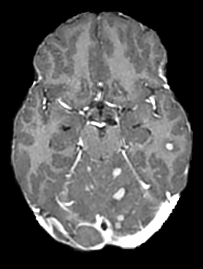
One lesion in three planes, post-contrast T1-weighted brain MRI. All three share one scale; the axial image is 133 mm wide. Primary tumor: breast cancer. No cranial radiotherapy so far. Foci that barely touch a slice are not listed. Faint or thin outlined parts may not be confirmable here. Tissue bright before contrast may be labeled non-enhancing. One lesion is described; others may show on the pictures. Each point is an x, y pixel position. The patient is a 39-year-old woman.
Axial: 6 × 6 mm, (169, 146).
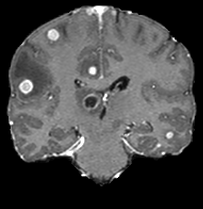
Coronal: 6 × 5 mm, (169, 135).
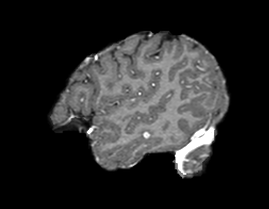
Sagittal: 5 × 5 mm, (146, 135).
{"lesion": "metastasis in the left temporal lobe", "size": "6 × 6 mm axial, 6 mm high, 0.07 mL"}